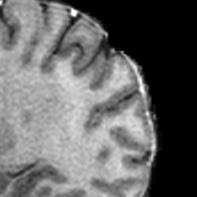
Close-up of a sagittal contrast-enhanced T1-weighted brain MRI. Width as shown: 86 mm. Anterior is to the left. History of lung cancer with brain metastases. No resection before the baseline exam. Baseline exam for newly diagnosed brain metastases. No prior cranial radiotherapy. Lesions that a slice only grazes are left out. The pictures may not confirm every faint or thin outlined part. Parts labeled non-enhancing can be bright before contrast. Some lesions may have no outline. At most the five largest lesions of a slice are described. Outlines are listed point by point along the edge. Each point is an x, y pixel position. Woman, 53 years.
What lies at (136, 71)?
Over the right parieto-occipital region there is a sheet-like enhancing lesion, 16 mm long and up to 3 mm thick.
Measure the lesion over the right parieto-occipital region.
About 16 mm long and up to 3 mm thick.